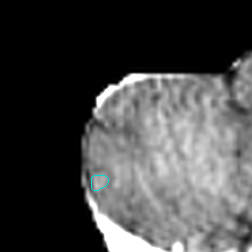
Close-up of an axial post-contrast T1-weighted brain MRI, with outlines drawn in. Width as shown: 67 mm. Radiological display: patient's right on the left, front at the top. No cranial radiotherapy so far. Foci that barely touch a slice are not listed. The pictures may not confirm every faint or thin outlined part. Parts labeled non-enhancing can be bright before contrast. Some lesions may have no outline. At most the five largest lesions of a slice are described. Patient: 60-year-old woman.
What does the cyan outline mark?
In the right cerebellar hemisphere there is a poorly enhancing lesion, 5 × 4 mm.